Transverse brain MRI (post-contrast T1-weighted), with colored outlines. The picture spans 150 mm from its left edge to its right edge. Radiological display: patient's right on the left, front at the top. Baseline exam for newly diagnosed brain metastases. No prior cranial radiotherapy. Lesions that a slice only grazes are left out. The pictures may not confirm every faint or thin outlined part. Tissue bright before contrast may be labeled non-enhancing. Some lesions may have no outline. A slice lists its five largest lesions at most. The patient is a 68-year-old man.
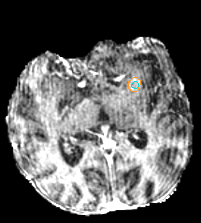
Orange: tumor; cyan: non-enhancing core.
Findings: An enhancing lesion in the left deep gray matter measures 10 × 9 mm. Its center does not enhance.